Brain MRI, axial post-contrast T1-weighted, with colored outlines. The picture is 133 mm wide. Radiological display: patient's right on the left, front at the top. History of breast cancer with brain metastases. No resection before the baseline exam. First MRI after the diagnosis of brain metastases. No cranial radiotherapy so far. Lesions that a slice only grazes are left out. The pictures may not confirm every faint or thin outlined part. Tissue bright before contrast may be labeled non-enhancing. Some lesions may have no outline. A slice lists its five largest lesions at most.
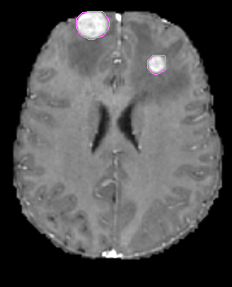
Magenta: tumor.
Two metastases lie at this level. In the right frontal lobe there is an enhancing lesion, 19 × 17 mm. An enhancing lesion, 12 × 11 mm, lies in the left frontal lobe.